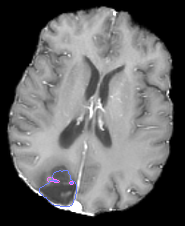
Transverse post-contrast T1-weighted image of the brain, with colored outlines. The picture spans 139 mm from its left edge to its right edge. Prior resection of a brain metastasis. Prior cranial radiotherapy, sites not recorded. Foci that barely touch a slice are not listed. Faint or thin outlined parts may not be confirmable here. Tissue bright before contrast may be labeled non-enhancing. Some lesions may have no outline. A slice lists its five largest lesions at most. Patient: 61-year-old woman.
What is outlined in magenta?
In the right parieto-occipital region there is enhancement along the surgical cavity, 9 × 4 mm. It is faint on this slice. Enhancement along the surgical cavity in the right parieto-occipital region measures 2 mm. It is faint on this slice.
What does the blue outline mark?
There is a surgical cavity in the right parieto-occipital region, 28 × 27 mm on this slice.